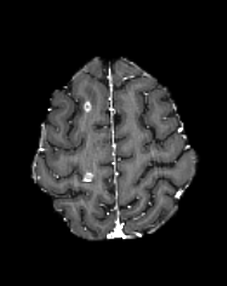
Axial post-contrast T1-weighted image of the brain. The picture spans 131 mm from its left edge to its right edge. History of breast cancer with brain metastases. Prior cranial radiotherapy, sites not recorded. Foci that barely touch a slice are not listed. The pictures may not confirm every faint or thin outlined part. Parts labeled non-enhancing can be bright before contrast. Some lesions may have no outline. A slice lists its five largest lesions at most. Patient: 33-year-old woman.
- This slice shows two metastases.
- In the right frontoparietal region there is an enhancing nodule, 8 × 6 mm.
- There is a metastasis in the right frontal lobe, measuring 7 × 6 mm.